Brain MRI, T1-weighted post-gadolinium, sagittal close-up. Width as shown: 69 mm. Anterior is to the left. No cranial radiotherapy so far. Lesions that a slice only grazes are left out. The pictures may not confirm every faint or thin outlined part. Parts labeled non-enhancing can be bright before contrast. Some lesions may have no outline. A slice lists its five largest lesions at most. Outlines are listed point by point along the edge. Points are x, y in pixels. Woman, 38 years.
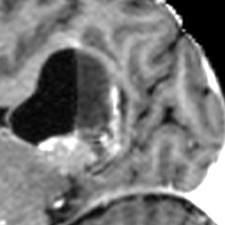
Postoperative cavity in the right cerebral hemisphere, 36 × 31 mm. Position: outline 65,46 107,67 114,115 108,132 77,134 85,150 57,155 9,132 8,116 29,98 47,56. In the right parieto-occipital region there is enhancement along the surgical cavity, 22 × 9 mm. Location in the picture: outline 111,86 121,92 123,129 128,134 128,147 112,158 100,145 100,133 108,130 109,117 114,113 114,108 109,103.